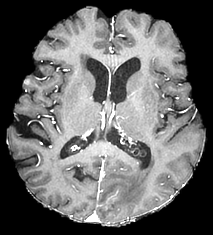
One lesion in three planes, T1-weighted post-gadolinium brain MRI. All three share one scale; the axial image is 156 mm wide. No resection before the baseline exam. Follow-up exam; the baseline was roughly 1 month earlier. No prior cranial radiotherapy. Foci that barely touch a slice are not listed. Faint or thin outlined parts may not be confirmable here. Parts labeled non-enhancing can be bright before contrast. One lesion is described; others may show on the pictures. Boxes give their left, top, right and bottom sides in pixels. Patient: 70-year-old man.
Axial: 6 × 5 mm, box left=23, top=78, right=31, bottom=85.
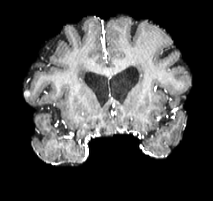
Coronal: 6 × 5 mm, box left=24, top=90, right=31, bottom=97.
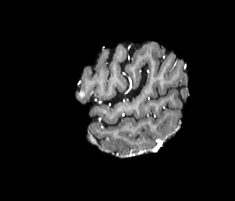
Sagittal: 6 × 5 mm, box left=78, top=90, right=85, bottom=98.
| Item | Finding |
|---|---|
| Lesion | enhancing nodule in the right frontal lobe |
| Size | 6 × 5 mm axial, 6 mm high, 0.07 mL |